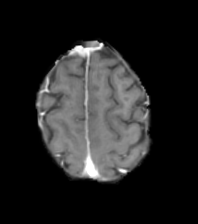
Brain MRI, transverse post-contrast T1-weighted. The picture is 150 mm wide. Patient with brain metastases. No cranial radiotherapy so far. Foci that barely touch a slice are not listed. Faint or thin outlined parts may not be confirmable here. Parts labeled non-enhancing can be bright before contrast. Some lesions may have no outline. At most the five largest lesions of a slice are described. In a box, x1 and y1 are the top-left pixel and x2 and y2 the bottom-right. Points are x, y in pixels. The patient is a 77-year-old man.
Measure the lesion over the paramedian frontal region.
About 28 × 10 mm.
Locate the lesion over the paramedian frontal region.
Box x1=68 y1=42 x2=104 y2=57.
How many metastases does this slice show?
One: 28 × 10 mm over the paramedian frontal region.